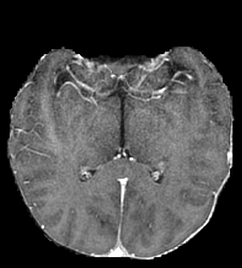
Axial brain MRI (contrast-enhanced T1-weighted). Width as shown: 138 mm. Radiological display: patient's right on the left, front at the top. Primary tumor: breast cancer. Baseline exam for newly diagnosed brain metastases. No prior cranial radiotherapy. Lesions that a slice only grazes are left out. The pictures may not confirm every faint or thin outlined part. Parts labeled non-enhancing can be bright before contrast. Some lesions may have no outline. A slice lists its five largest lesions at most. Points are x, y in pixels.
Findings: Three lesions are outlined on this slice. Over the right frontotemporal region there is a plaque-like enhancing deposit, 30 mm from end to end in three parts. Location in the picture: parts at (28, 83) and (37, 65) and (44, 55). There is a plaque-like enhancing deposit over the paramedian frontal region, measuring 18 × 12 mm. It barely stands out from the surrounding brain here. Position: (118, 67). A plaque-like enhancing deposit over the left cerebral hemisphere measures 100 mm from end to end in four parts. Position: largest parts at (139, 258) and (188, 239) and (231, 125).
Impression: Multiple brain metastases.